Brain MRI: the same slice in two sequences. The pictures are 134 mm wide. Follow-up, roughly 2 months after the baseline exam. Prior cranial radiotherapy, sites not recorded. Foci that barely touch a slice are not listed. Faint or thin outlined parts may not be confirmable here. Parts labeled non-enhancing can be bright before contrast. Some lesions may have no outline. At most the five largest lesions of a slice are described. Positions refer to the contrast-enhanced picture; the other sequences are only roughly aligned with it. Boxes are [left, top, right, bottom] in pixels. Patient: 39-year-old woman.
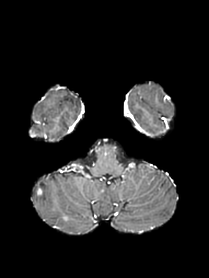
T1-weighted post-gadolinium image.
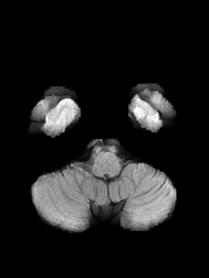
FLAIR image.
Findings: Two lesions are outlined on this slice. There is an enhancing metastasis in the right cerebellar hemisphere, measuring 6 × 5 mm. In the picture: box [36, 188, 43, 196]. There is an enhancing lesion in the right cerebellar hemisphere, measuring 4 mm. In the picture: box [62, 216, 68, 221].
Impression: Multiple brain metastases.